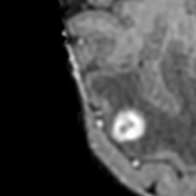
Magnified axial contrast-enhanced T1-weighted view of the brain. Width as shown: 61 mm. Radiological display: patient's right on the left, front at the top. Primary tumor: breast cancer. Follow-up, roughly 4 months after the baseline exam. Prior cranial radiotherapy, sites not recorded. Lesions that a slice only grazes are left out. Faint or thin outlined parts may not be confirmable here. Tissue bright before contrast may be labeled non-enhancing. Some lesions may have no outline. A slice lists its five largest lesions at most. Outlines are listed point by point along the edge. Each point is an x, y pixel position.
{"lesion 1": "enhancing lesion in the right frontoparietal region, 12 × 12 mm; outline (129, 105) (145, 116) (145, 136) (133, 143) (117, 143) (111, 136) (111, 120) (119, 109)"}